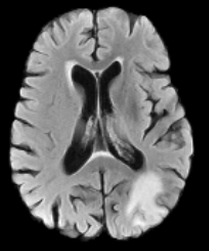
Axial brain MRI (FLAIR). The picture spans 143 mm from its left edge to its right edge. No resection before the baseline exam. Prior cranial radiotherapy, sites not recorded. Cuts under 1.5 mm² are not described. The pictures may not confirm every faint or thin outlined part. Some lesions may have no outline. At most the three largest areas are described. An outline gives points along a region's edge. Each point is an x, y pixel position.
- An area of bright signal 40 × 29 mm across, edema or treatment change, touches no outlined lesion on this slice. Extent of the bright signal: outline (147, 172) (161, 177) (164, 192) (157, 202) (168, 212) (158, 225) (143, 230) (131, 223) (126, 209) (134, 181).